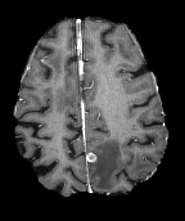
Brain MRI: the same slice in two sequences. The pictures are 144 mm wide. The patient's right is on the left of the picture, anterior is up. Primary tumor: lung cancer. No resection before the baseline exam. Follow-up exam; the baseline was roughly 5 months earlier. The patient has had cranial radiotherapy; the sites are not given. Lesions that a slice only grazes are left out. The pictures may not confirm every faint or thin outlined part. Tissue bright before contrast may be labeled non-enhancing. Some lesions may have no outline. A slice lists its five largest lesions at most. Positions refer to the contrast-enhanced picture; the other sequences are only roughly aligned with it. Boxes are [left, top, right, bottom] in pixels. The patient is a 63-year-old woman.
Post-contrast T1-weighted image.
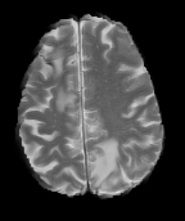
T2-weighted image.
{"lesions on this slice": 2, "lesion 1": "enhancing metastasis in the right frontal lobe, 5 × 4 mm; box [41, 59, 46, 64]", "lesion 2": "enhancing nodule in the left parietal lobe, 10 × 9 mm, non-enhancing center, edema 43 × 29 mm; box [86, 151, 97, 163]"}